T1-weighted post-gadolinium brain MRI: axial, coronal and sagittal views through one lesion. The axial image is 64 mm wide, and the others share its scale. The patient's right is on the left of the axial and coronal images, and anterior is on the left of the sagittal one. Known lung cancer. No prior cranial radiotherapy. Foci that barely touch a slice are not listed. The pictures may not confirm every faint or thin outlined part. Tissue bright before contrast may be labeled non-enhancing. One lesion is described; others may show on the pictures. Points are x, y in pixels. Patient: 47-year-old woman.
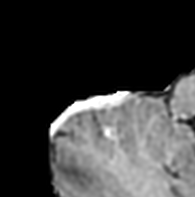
Axial: 6 × 5 mm, (109, 132).
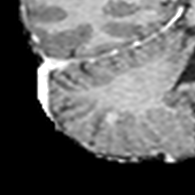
Coronal: 9 × 5 mm, (111, 117).
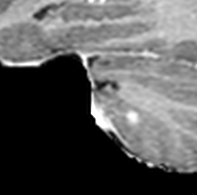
Sagittal: 10 × 5 mm in two parts, parts at (132, 117) and (139, 100).
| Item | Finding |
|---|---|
| Lesion | metastasis in the right cerebellar hemisphere |
| Size | 6 × 5 mm axial, 10 mm high, 0.08 mL |